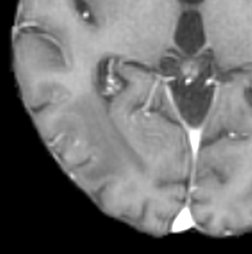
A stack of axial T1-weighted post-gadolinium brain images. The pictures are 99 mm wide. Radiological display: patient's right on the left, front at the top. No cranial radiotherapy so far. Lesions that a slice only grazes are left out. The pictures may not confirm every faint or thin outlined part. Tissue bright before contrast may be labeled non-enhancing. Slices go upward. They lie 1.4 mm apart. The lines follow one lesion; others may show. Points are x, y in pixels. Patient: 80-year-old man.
Slice 1: the lesion has no outline here.
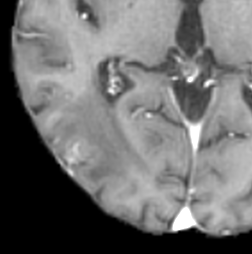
Slice 2: 5 × 4 mm, faint, (74, 151).
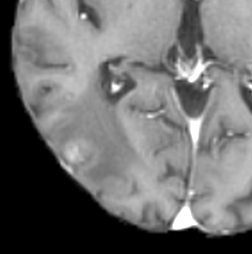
Slice 3: 8 × 6 mm, (73, 154).
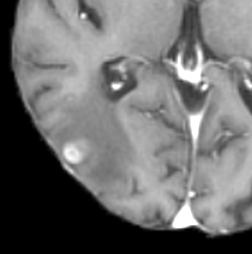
Slice 4: 9 × 8 mm, (71, 153).
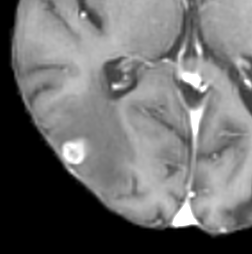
Slice 5: 11 × 11 mm, (74, 152).
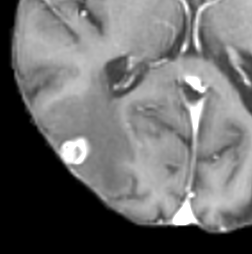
Slice 6: 14 × 12 mm, (74, 151).
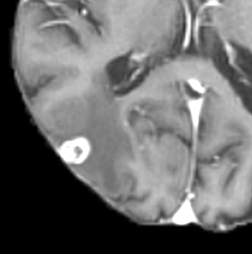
Slice 7: 14 × 13 mm, with a non-enhancing core, (75, 151).
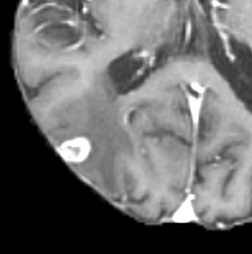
Slice 8: 14 × 12 mm, with a non-enhancing core, (74, 151).
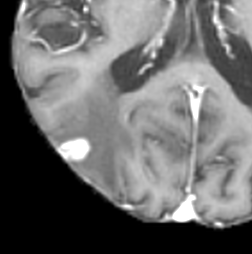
Slice 9: 14 × 10 mm, (77, 149).
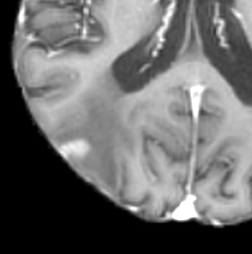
Slice 10: 13 × 8 mm, (77, 148).
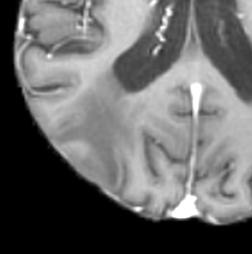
Slice 11: 12 × 8 mm, (80, 147).
Findings: The images show a metastasis in the right parieto-occipital region. Overall size: 14 × 13 mm axially, 13 mm craniocaudally; volume 1.0 mL. The non-enhancing core makes up 6% of its volume.